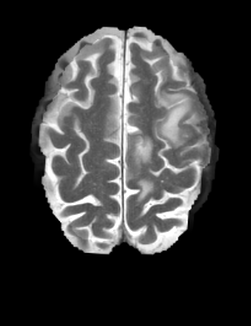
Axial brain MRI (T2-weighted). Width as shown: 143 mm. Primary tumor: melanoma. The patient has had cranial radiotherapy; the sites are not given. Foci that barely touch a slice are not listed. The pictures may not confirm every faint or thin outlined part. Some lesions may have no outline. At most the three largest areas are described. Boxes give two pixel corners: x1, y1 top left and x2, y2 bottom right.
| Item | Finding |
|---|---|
| Edema 1 | 35 × 32 mm over the left frontal region; box x1=151 y1=92 x2=206 y2=150 |
| Edema 2 | 10 × 6 mm; box x1=196 y1=135 x2=211 y2=147 |